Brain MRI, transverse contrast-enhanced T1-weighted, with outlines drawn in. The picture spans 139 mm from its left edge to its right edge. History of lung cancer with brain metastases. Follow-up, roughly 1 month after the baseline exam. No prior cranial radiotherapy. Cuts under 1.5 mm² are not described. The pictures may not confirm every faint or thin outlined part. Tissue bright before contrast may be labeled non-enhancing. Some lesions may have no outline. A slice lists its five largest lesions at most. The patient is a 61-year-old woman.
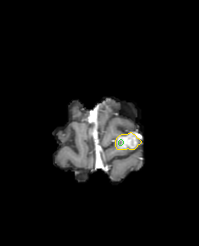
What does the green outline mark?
The non-enhancing core, 4 mm.
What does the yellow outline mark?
A metastatic lesion, 18 × 12 mm, lies in the left frontoparietal region. It is partly non-enhancing.